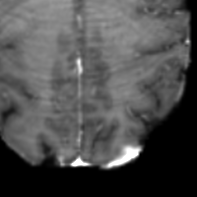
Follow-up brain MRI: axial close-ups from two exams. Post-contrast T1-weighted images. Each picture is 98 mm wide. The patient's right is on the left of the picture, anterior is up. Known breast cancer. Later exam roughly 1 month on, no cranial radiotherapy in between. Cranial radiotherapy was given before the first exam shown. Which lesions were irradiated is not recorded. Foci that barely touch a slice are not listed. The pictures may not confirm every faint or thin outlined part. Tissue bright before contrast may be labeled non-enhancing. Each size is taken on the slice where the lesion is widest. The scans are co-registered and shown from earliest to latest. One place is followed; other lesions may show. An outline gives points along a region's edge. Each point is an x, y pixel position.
First exam: 21 mm across, 0.91 mL, outline (123, 145) (139, 146) (141, 147) (140, 154) (130, 159) (126, 164) (105, 168) (104, 164) (109, 159) (113, 159) (121, 154) (121, 147).
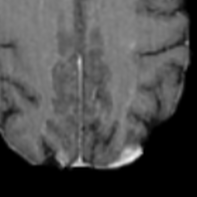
Second exam: 19 mm across, 0.81 mL, outline (128, 144) (140, 144) (142, 154) (122, 166) (109, 166) (108, 163) (116, 159).
The images follow a plaque-like enhancing deposit over the left parieto-occipital region. On the second exam, it measures 19 mm, previously 21 mm (volume 0.91 to 0.81 mL).